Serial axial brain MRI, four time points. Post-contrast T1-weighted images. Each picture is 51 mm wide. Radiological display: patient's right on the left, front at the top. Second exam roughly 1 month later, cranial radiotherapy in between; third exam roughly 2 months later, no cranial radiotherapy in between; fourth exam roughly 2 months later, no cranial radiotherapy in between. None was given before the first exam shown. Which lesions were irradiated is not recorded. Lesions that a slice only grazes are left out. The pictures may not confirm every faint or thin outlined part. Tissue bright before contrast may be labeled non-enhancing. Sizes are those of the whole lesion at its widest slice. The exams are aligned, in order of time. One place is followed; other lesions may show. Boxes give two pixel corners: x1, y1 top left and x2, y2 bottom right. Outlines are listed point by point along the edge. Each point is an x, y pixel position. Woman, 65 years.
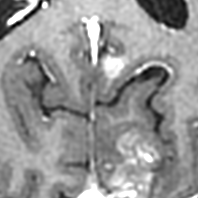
First exam: 8 × 6 mm, 0.18 mL, outline 121,53 127,58 126,69 117,78 106,78 102,71 103,58.
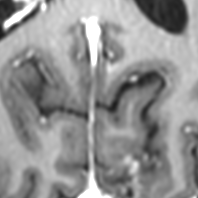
Second exam: 4 mm, 0.02 mL, box x1=105 y1=62 x2=118 y2=75.
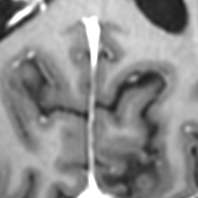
Third exam: no lesion outlined at this place.
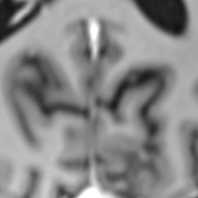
Fourth exam: no lesion outlined at this place.
Findings: Target: a metastasis in the paramedian parietal region. On the second exam, it decreased from 8 to 4 mm (volume 0.18 to 0.02 mL). On the third exam, it has no outline now; it measured 4 mm. On the fourth exam, it still has no outline.